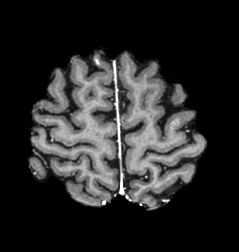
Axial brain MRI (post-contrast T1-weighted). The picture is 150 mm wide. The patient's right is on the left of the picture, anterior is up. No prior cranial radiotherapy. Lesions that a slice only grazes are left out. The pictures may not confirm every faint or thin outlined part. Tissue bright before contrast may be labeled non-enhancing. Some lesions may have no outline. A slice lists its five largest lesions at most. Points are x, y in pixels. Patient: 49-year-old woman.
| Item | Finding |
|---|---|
| Lesions on this slice | 2 |
| Lesion 1 | enhancing nodule in the right frontal lobe, 5 mm; (96, 60) |
| Lesion 2 | enhancing metastasis in the left frontal lobe, 8 × 5 mm; (175, 122) |